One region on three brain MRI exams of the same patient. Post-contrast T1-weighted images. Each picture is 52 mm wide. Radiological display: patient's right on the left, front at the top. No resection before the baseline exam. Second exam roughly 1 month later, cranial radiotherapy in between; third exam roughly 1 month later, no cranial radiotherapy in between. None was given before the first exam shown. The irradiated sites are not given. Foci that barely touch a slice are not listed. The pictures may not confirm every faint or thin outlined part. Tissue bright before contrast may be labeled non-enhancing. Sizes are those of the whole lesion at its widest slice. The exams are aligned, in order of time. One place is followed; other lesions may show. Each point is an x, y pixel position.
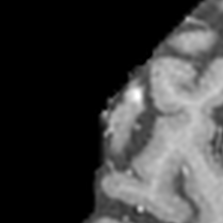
First exam: 4 mm, 0.02 mL, (137, 95).
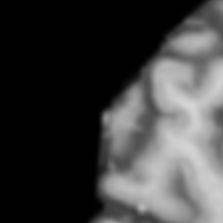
Second exam: no lesion outlined at this place.
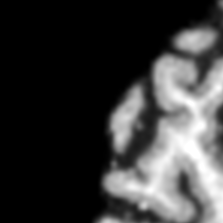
Third exam: no lesion outlined at this place.
Findings: Target: a lesion in the right frontal lobe. On the second exam, it is no longer outlined (previously 4 mm). On the third exam, it still has no outline.
Impression: Lesion in the right frontal lobe: no longer outlined.